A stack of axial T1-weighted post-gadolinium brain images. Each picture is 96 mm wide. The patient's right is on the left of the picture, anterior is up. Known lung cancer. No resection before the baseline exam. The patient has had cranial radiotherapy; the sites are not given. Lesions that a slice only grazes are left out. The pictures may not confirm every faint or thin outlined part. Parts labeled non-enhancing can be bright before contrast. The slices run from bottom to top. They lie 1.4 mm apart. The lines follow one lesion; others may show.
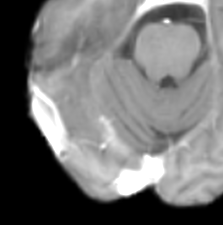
Slice 1: the lesion has no outline here.
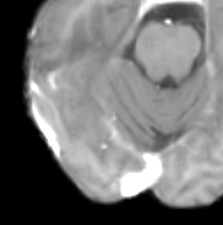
Slice 2: 9 × 4 mm.
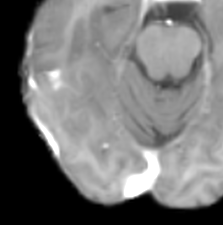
Slice 3: 9 × 7 mm.
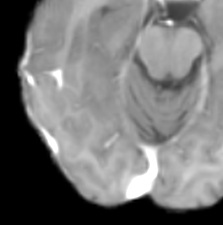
Slice 4: 9 × 5 mm.
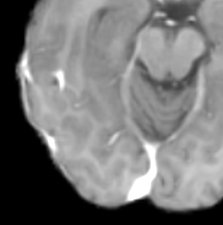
Slice 5: 10 × 5 mm.
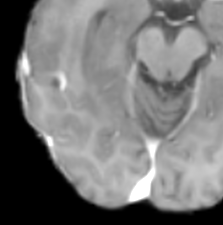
Slice 6: 9 × 4 mm.
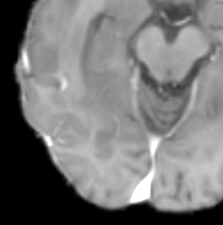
Slice 7: 6 × 3 mm.
Findings: There is enhancement along the surgical cavity in the right temporal lobe. It extends over 10 mm in the axial plane and 8 mm in height; volume 0.19 mL.